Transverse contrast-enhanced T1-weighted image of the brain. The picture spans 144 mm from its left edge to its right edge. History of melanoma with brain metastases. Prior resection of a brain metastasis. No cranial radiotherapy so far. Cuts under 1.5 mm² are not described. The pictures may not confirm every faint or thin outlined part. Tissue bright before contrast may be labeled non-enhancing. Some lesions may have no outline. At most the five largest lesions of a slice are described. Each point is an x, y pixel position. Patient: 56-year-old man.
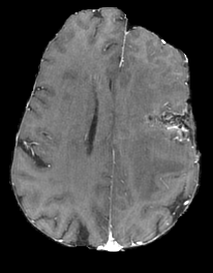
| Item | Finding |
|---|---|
| Cavity | in the left frontal lobe, 31 × 20 mm; (165, 119) |
| Lesion 1 | enhancing tissue at the cavity margin in the left frontal lobe, 14 × 6 mm in two parts; parts at (171, 127) and (179, 131) |
| Lesion 2 | enhancement along the surgical cavity in the left frontal lobe, 2 mm; (183, 113) |